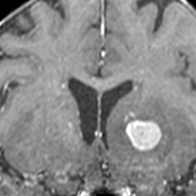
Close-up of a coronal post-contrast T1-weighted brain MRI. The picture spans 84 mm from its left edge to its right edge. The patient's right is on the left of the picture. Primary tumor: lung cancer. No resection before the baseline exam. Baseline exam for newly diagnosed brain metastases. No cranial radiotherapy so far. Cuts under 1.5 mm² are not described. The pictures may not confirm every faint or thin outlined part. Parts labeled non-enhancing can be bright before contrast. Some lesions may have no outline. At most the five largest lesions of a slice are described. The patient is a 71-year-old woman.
Findings: An enhancing lesion, 16 × 14 mm, lies in the left deep gray matter. It is partly non-enhancing.
Impression: Metastasis in the left deep gray matter.